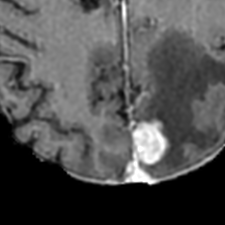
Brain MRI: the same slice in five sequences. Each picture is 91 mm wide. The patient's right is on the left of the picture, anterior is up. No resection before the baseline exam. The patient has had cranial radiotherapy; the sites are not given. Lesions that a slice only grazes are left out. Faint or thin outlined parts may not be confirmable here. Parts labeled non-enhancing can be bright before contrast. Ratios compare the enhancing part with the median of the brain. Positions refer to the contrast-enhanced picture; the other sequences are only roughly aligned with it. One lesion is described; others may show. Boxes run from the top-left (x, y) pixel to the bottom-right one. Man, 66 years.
T1-weighted post-gadolinium image.
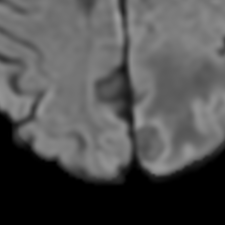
Diffusion-weighted image.
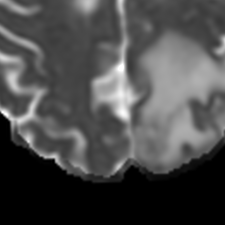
ADC map.
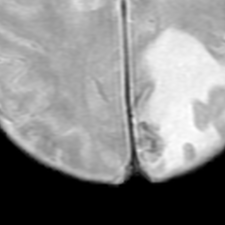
Susceptibility-weighted image.
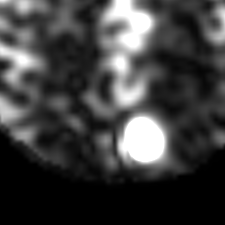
Arterial spin labeling perfusion image.
In the left parietal lobe there is an enhancing lesion, 19 × 16 mm. In the picture: box (132, 120) to (169, 165). The ADC of the enhancing part is about 1.4 times that of brain. There is no marked susceptibility signal loss in it. The ASL signal of the enhancing part is about 7.6 times that of brain.